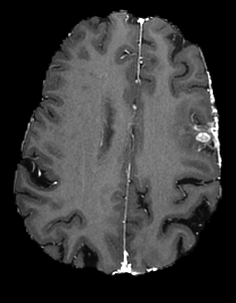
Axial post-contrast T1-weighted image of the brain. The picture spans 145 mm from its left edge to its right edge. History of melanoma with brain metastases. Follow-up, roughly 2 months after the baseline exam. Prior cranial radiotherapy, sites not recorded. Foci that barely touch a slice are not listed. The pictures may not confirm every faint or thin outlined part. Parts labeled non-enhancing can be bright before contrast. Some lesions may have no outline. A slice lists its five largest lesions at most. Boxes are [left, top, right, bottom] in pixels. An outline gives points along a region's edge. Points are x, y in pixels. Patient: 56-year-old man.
Findings: Postoperative cavity in the left frontal lobe, 13 × 7 mm. Position: outline 210,133 214,136 214,142 215,143 215,148 216,149 211,154 210,153 208,153 205,150 205,146 209,146 212,149 213,148 209,145 209,141 212,137. In the left parietal lobe there is a poorly enhancing lesion, 2 mm. In the picture: box [189, 245, 192, 247]. Enhancing tissue at the cavity margin in the left frontal lobe measures 19 × 15 mm. Position: outline 207,123 214,123 214,125 217,127 217,147 214,144 213,136 212,137 209,143 209,144 213,149 205,146 203,143 196,141 196,135 199,132 193,129 194,125 198,125 200,128 204,129 205,126 207,127 208,126.
Impression: Poorly enhancing lesion in the left parietal lobe.